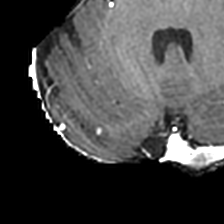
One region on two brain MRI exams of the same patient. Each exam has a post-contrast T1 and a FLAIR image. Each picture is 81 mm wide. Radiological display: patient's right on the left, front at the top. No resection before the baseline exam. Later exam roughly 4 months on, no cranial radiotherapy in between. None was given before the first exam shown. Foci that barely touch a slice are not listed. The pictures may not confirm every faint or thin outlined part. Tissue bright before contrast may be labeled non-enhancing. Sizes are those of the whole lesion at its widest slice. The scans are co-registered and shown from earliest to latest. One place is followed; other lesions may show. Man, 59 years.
First exam: 4 mm, 0.02 mL.
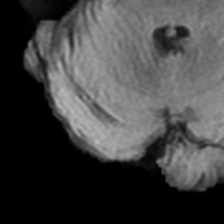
First exam, FLAIR image.
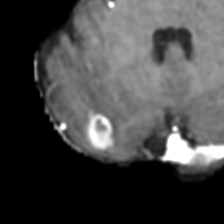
Second exam: 16 × 12 mm, 0.87 mL.
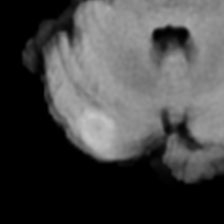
Second exam, FLAIR: edema 14 × 5 mm at this level, 0.91 mL in all.
{"lesion": "lesion in the right cerebellar hemisphere", "second exam": "increased from 4 to 16 mm (volume 0.02 to 0.87 mL)", "edema": "increased, 0 to 0.91 mL"}